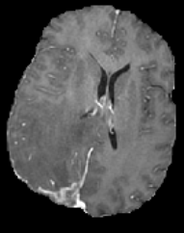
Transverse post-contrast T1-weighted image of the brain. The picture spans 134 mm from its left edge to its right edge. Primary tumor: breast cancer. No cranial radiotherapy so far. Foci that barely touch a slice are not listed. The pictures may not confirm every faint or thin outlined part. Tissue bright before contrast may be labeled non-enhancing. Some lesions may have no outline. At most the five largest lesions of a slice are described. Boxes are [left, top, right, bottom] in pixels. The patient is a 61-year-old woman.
- Postoperative cavity in the right parieto-occipital region, 29 × 18 mm. Position: box [41, 180, 80, 205].